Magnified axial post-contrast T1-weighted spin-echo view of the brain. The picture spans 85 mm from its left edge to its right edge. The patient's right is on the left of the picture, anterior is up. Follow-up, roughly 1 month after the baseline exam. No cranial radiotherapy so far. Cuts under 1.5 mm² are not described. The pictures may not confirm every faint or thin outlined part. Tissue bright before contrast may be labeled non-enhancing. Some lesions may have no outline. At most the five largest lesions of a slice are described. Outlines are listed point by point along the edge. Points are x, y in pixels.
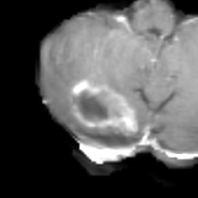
A resection cavity of 14 × 8 mm lies in the right cerebellar hemisphere. Position: parts at outline 88,92 93,99 94,97 101,97 101,102 107,106 107,115 96,115 94,112 86,110 81,103 81,93 and outline 106,88 110,89 112,93 118,95 123,104 128,107 130,112 129,117 119,117 117,115 115,107 112,105 112,98 105,94. There is enhancement along the surgical cavity in the right cerebellar hemisphere, measuring 33 mm long and up to 6 mm thick. Position: outline 82,79 109,84 126,96 138,111 140,127 131,127 126,121 121,120 117,125 89,130 89,125 81,120 74,105 74,89, with a gap at outline 106,89 113,94 116,94 122,103 128,107 129,117 119,117 117,115 116,109 112,104 112,97 106,95 and outline 82,93 90,93 92,99 100,96 101,103 107,106 107,115 96,115 94,112 86,110 85,106 81,103.